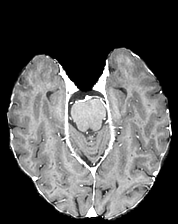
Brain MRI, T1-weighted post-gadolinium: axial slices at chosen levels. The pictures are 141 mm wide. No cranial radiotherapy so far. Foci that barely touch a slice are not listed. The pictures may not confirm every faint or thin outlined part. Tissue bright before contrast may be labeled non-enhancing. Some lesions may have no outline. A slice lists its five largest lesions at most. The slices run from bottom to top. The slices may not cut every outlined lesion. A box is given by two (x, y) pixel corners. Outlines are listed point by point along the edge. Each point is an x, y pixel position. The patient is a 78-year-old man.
Slice 1: No metastasis is outlined at this level.
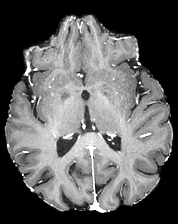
Slice 2: No metastasis is outlined at this level.
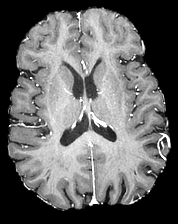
Slice 3: Faint lesion in the right parietal lobe, 4 mm, box (64, 177)-(68, 181).
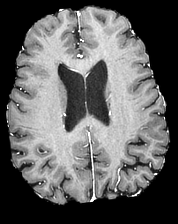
Slice 4: No metastasis is outlined at this level.
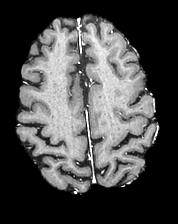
Slice 5: No metastasis is outlined at this level.
Findings: Outlined metastases on these slices: one. The largest by volume lies in the right parietal lobe and measures 4 mm.
Impression: Multiple brain metastases.